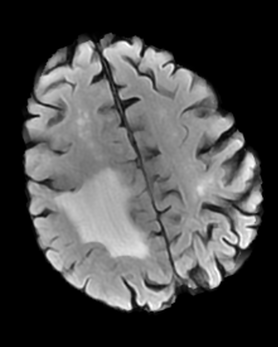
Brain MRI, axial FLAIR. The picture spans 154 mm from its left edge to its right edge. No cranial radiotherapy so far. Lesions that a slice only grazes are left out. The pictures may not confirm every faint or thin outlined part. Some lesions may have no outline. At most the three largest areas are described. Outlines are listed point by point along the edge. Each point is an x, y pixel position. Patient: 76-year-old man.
Findings: An area of bright signal 61 × 44 mm across, in keeping with edema, touches no outlined lesion on this slice. Extent of the bright signal: outline 107,168 118,171 136,188 130,218 146,234 150,255 145,259 114,259 100,244 83,242 78,228 55,200 61,194 77,191.